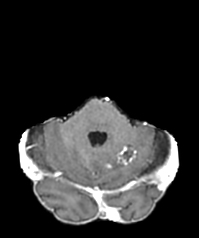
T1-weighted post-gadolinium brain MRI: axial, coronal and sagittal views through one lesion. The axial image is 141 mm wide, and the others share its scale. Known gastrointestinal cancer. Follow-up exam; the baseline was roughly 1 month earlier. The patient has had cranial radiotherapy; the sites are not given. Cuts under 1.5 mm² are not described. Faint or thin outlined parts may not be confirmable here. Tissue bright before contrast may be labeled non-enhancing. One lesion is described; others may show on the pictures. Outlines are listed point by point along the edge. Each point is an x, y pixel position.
Axial: 16 mm long and up to 5 mm thick, outline 124,145 129,147 134,147 137,151 134,161 127,166 118,164 118,160 116,157 116,154 122,150 122,146, with a gap at outline 129,150 130,151 134,151 134,155 129,159 128,162 126,160 122,157 122,154 123,154 125,151.
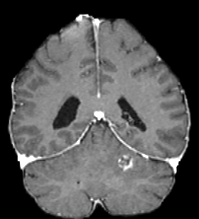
Coronal: 13 × 13 mm, outline 121,154 131,154 131,155 134,157 134,167 133,168 130,168 129,170 127,171 123,171 122,169 118,166 118,161 117,158 121,158 123,161 125,161 126,164 127,166 129,164 129,161 128,160 124,160 124,159 121,157.
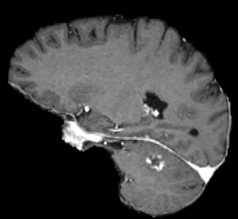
Sagittal: 15 mm long and up to 5 mm thick, outline 152,154 162,154 164,157 164,159 166,161 165,164 166,166 162,171 151,170 149,165 145,163 146,157 149,157 151,158 152,164 154,166 159,165 159,159 158,158 152,158 151,157.
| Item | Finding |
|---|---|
| Lesion | enhancing tissue at the cavity margin in the left posterior fossa |
| Size | 16 mm in the axial plane and 12 mm in height, 0.93 mL |